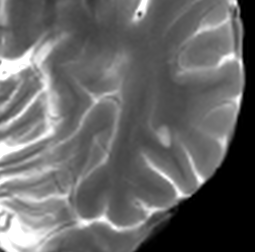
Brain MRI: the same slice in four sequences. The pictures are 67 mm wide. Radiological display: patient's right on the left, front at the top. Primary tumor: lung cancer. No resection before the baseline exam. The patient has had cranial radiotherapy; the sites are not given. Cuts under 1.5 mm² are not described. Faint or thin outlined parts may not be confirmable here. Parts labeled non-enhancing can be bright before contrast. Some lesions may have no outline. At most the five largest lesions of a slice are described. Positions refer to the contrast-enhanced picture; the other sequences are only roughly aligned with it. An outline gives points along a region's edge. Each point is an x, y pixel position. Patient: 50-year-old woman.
T2-weighted image.
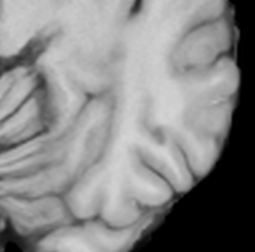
Pre-contrast T1-weighted image.
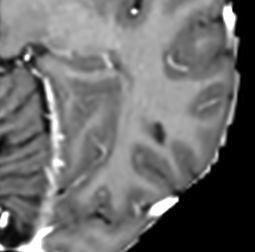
Contrast-enhanced T1-weighted image.
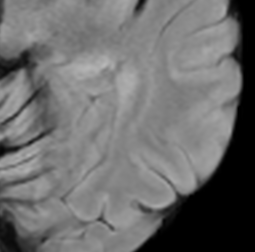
FLAIR image.
Postoperative cavity in the left temporal lobe, 7 × 4 mm. Position: outline 155,122 165,126 168,136 164,146 160,146 154,140 151,133 152,125.